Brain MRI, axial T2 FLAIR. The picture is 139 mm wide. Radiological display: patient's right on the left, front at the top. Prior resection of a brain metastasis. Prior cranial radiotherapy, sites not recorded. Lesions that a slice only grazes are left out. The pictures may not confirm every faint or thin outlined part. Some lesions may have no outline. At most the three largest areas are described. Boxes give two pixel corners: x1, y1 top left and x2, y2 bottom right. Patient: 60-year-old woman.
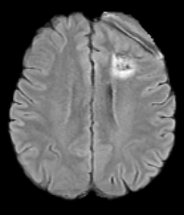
Edema of 24 × 20 mm is seen at this level, with no outlined lesion in it. Extent of the bright signal: box x1=110 y1=53 x2=139 y2=80.